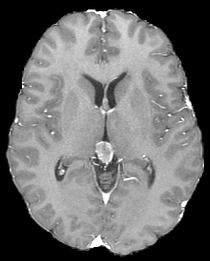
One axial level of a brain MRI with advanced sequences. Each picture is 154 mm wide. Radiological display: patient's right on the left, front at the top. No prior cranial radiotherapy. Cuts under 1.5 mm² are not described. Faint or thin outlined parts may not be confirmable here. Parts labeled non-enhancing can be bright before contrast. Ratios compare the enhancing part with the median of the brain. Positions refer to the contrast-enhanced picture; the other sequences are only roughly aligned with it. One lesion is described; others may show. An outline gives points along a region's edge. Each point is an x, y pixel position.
T1-weighted post-gadolinium image.
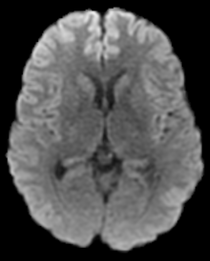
Diffusion-weighted image.
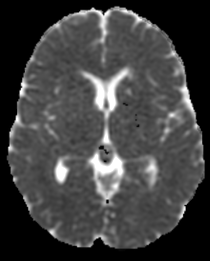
ADC map.
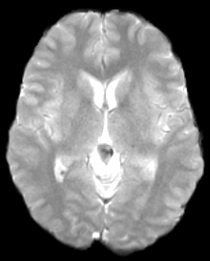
Susceptibility-weighted image.
There is a metastatic lesion near the midline, measuring 18 × 14 mm. Location in the picture: outline 98,141 107,141 112,146 114,151 112,162 104,163 99,160 98,156 95,152 96,143. The ADC of the enhancing part is about 1.3 times that of brain. There is no marked susceptibility signal loss in it.